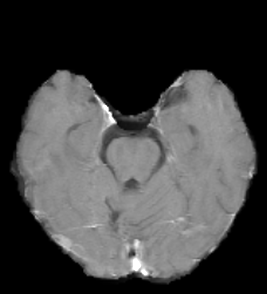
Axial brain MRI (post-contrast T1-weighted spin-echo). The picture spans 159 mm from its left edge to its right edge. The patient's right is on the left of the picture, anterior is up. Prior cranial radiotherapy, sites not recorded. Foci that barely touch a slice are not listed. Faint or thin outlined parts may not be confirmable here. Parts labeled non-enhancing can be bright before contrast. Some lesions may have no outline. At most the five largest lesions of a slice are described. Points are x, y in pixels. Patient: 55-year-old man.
A resection cavity of 22 × 8 mm lies in the right cerebellar hemisphere. Position: (114, 213).